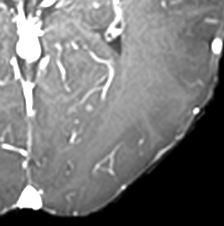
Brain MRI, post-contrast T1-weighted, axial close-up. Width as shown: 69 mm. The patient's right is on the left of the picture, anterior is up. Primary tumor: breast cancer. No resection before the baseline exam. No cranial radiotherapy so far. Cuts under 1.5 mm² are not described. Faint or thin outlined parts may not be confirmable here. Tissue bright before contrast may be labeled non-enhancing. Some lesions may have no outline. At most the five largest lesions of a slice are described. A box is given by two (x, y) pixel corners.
{"lesion 1": "enhancing metastasis in the left occipital lobe, 3 mm; box (85, 103)-(93, 112)"}